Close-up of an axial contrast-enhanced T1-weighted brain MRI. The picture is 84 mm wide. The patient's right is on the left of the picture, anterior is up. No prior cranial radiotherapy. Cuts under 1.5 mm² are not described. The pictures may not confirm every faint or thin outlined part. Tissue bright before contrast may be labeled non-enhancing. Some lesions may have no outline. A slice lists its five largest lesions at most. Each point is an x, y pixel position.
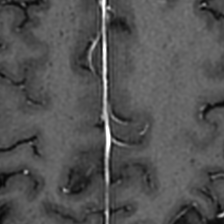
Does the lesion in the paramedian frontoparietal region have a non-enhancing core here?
No non-enhancing core is outlined in it.
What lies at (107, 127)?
There is an enhancing lesion in the paramedian frontoparietal region, measuring 15 × 2 mm.
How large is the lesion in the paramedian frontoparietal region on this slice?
About 15 × 2 mm.